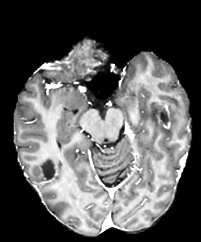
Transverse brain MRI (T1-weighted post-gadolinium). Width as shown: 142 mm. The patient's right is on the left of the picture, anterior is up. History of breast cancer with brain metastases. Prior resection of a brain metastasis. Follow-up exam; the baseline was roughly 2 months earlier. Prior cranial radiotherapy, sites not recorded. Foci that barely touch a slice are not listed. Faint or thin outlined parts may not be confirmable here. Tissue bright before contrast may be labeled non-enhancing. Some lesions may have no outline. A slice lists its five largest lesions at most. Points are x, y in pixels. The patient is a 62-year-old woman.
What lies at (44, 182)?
In the right temporal lobe there is enhancement along the surgical cavity, 17 × 5 mm in two parts.